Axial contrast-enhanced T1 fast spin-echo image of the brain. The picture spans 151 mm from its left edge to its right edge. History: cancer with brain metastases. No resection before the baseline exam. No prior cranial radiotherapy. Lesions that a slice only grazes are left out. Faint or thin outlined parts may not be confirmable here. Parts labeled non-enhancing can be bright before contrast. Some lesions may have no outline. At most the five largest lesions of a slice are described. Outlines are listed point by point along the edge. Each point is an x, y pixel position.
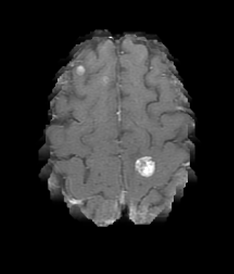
This slice shows two metastases. In the right frontal lobe there is an enhancing metastasis, 8 × 8 mm. Location in the picture: outline (78, 65) (83, 65) (86, 68) (86, 74) (84, 76) (76, 75) (75, 69). There is a metastatic lesion in the left frontoparietal region, measuring 15 × 15 mm. A small part of it does not enhance. Location in the picture: outline (147, 157) (156, 162) (156, 174) (153, 178) (143, 180) (136, 175) (135, 164) (139, 159).